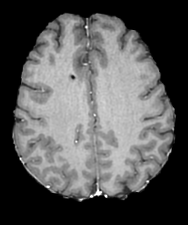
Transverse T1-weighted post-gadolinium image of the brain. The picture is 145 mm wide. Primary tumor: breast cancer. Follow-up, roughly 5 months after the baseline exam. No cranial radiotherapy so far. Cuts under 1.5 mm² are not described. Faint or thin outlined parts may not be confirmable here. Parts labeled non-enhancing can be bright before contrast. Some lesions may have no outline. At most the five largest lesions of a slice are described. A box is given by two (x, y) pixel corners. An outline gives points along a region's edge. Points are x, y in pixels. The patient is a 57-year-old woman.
- A sheet-like enhancing lesion over the right parietal region measures 19 mm long and up to 2 mm thick. It barely stands out from the surrounding brain here. In the picture: (27, 169).
- A sheet-like enhancing lesion over the left parieto-occipital region measures 31 mm from end to end in two parts. It barely stands out from the surrounding brain here. Position: parts at (145, 184) and box (163, 163)-(165, 165).
- At the surface of the left parietal region there is a metastatic lesion, 4 mm. Location in the picture: outline (171, 151) (170, 153) (170, 154) (169, 155) (168, 156) (168, 153).